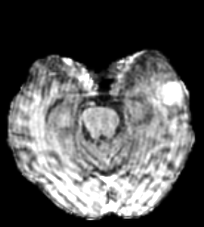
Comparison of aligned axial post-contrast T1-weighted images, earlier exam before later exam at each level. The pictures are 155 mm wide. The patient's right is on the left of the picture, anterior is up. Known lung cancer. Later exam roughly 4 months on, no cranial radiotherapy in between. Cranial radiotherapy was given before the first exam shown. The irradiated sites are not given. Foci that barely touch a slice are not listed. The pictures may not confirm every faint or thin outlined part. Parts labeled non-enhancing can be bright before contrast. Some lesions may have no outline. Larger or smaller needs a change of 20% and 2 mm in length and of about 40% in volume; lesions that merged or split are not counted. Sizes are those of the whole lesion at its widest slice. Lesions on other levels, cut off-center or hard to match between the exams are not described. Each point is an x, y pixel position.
Level 1, earlier: no lesion outlined.
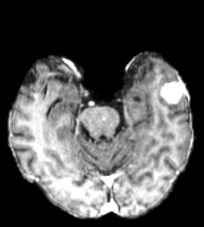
Level 1, later: the lesion in the brainstem has newly appeared (4 mm), (103, 118).
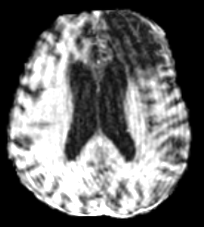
Level 2, earlier: lesion over the left frontal region, 40 mm.
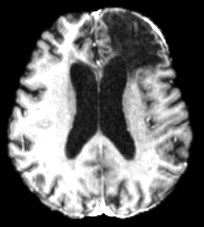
Level 2, later: the lesion over the left frontal region measures 33 mm, previously 40 mm (volume 1.8 to 1.3 mL).
Outlined metastases on the whole exam: one earlier, two now. Their volume is 1.3 mL, previously 1.8 mL. Among the lesions described: one new.